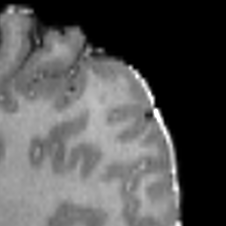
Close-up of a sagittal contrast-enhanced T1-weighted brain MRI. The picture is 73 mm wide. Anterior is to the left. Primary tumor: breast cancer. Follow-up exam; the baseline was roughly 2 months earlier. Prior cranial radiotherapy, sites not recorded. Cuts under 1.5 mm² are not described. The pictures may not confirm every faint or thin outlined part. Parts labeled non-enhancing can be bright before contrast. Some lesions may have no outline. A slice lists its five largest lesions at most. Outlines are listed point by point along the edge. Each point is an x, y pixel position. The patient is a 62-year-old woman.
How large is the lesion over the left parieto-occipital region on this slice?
About 48 mm long and up to 3 mm thick.
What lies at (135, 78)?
A thin, surface-based enhancing metastasis over the left parieto-occipital region measures 48 mm long and up to 3 mm thick.